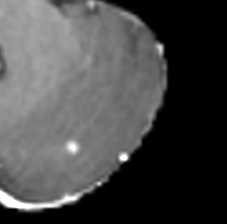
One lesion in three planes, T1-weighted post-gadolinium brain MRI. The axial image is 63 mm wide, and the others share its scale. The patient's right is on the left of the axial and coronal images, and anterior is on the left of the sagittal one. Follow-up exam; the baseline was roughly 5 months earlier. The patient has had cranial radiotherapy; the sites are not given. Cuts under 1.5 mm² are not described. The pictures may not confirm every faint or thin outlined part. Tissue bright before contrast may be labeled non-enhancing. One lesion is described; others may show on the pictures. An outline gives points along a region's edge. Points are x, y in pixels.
Axial: 5 × 5 mm, outline 69,139 81,143 81,150 74,157 69,157 65,150 65,143.
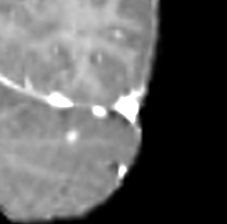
Coronal: 5 × 4 mm, outline 68,129 80,129 80,139 67,143 65,133.
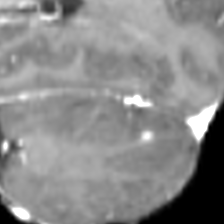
Sagittal: 5 × 4 mm, outline 142,128 155,131 158,138 150,143 138,141.
The images show an enhancing lesion in the left cerebellar hemisphere. Overall size: 5 × 5 mm axially, 4 mm craniocaudally; volume 0.05 mL.